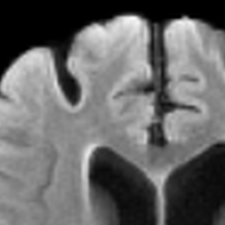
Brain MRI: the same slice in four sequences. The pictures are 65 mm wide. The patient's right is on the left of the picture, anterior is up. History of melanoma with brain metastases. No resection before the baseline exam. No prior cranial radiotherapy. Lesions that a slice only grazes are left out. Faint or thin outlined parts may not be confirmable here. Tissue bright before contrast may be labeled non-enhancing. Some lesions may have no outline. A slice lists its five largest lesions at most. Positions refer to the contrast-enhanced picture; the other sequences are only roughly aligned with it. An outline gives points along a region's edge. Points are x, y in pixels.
T2 FLAIR image.
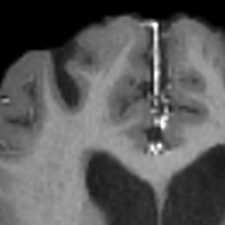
T1-weighted post-gadolinium image.
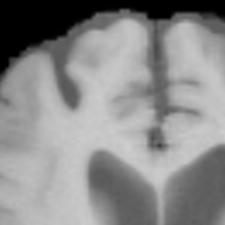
Pre-contrast T1-weighted image.
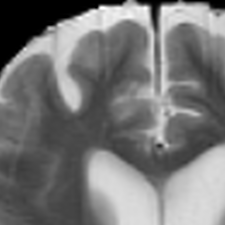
T2-weighted image.
Findings: There is an enhancing metastasis in the paramedian frontal region, measuring 7 × 4 mm. In the picture: outline 164,106 174,115 169,117 168,127 162,129 155,127 154,121 161,118.
Impression: Enhancing nodule in the paramedian frontal region.